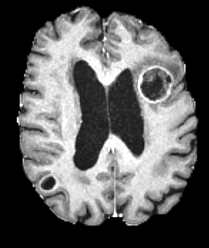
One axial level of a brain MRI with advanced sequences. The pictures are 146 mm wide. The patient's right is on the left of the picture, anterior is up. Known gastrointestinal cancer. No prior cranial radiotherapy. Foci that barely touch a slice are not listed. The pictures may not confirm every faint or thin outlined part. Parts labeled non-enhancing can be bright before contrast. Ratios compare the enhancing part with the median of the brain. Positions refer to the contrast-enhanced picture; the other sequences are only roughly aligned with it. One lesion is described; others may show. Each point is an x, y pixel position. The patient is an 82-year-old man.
Contrast-enhanced T1-weighted image.
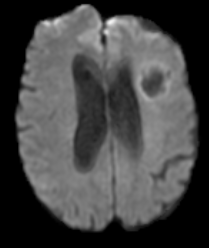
Diffusion-weighted image.
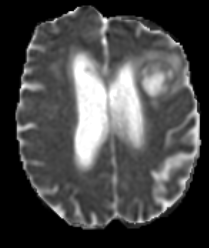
ADC map.
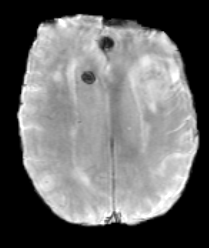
Susceptibility-weighted image.
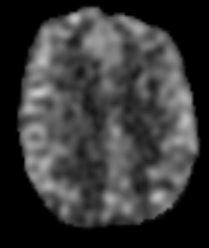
ASL perfusion image.
{"lesion": "ring-enhancing lesion in the left frontal lobe, 28 × 26 mm, rim-enhancing; (154, 84)", "susceptibility": "no marked signal loss"}